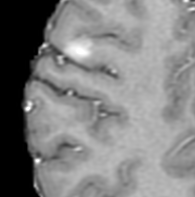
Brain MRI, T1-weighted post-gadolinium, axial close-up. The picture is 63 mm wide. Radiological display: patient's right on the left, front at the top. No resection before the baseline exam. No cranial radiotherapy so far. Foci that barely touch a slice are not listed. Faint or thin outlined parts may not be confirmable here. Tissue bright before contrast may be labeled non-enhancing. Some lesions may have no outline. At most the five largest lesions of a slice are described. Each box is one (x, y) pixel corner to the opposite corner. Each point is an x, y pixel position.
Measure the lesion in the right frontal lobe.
About 10 × 9 mm.
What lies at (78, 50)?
A metastasis, 10 × 9 mm, lies in the right frontal lobe. It has a part labeled non-enhancing.
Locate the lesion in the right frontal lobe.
Box (64, 38) to (94, 64).